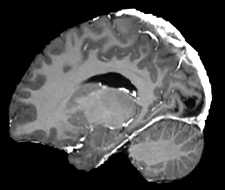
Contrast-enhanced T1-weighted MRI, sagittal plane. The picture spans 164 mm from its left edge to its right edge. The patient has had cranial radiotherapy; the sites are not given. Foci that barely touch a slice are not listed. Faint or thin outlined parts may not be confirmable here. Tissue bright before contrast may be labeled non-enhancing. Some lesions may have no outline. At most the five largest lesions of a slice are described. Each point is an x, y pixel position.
{"cavity": "near the tentorium on the right, 17 × 16 mm; (192, 109)"}